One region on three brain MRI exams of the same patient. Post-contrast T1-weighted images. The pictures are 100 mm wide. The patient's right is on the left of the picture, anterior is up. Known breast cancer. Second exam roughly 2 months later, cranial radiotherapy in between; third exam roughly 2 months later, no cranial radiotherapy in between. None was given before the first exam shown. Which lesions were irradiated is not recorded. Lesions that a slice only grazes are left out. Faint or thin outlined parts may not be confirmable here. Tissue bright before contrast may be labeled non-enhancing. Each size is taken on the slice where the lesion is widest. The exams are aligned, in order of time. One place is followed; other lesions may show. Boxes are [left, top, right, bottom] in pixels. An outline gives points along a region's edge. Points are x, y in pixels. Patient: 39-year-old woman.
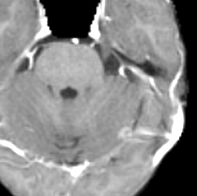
First exam: 10 × 6 mm, 0.19 mL, outline 123,126 127,126 129,131 124,136 123,139 119,139 115,134.
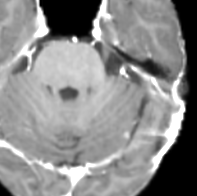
Second exam: 4 mm, 0.03 mL, box [124, 132, 129, 138].
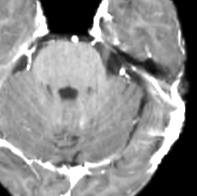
Third exam: no lesion outlined at this place.
{"lesion": "metastasis near the tentorium on the left", "second exam": "is smaller: 4 mm, previously 10 mm", "third exam": "is no longer outlined (previously 4 mm)"}